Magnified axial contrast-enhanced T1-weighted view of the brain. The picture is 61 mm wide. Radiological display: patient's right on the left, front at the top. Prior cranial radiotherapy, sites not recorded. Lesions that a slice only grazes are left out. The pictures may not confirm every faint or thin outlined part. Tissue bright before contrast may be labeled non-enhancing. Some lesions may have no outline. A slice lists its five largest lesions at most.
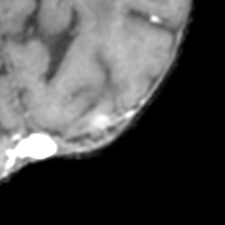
- There is an enhancing lesion in the left occipital lobe, measuring 6 × 6 mm.